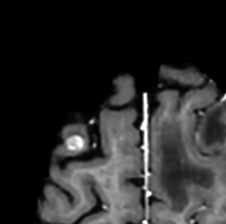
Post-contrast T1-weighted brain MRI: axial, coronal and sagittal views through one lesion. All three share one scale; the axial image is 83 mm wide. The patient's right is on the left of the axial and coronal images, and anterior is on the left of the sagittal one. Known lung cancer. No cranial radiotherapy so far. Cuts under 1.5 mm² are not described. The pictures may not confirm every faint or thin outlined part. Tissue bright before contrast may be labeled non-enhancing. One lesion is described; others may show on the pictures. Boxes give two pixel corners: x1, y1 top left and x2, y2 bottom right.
Axial: 8 × 7 mm, box x1=66 y1=135 x2=86 y2=151.
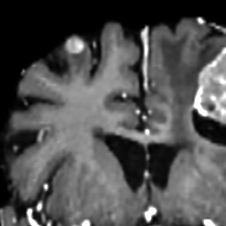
Coronal: 8 × 7 mm, box x1=66 y1=38 x2=86 y2=53.
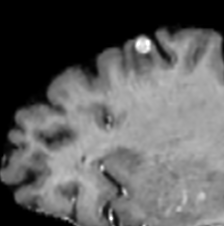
Sagittal: 7 × 7 mm, box x1=135 y1=38 x2=151 y2=53.
There is an enhancing lesion in the right frontal lobe. Overall size: 8 × 7 mm axially, 6 mm craniocaudally; volume 0.17 mL.